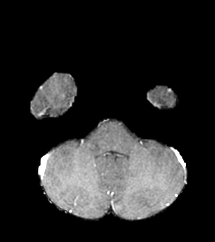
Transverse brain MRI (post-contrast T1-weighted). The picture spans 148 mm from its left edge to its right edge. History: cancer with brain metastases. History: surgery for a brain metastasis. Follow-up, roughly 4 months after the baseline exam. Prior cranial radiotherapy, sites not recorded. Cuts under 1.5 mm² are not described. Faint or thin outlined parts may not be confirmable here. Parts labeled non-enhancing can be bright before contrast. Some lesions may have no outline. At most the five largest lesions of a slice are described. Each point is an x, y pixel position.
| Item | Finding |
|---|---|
| Lesion 1 | poorly enhancing lesion in the right temporal lobe, 5 mm; (62, 95) |
| Lesion 2 | faint lesion in the cerebellum near the midline, 6 × 6 mm; (117, 207) |